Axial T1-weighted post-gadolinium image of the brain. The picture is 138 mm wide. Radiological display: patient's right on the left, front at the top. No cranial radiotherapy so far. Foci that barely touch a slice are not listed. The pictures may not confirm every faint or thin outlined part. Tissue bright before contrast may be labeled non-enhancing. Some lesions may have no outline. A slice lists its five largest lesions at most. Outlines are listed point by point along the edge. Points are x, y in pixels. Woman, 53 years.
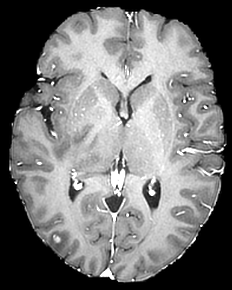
An enhancing metastasis, 6 × 5 mm, lies in the right parieto-occipital region. Position: outline 56,235 61,237 61,243 59,244 55,244 53,241.